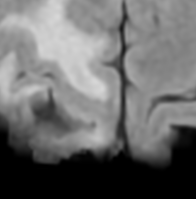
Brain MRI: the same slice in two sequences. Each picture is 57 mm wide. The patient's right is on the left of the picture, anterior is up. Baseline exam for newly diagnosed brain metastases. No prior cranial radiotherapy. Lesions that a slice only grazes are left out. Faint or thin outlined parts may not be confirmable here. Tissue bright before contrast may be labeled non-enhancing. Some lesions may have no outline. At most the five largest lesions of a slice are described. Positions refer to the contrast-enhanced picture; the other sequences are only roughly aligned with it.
FLAIR image.
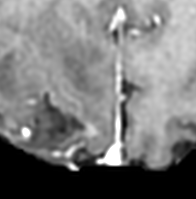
Contrast-enhanced T1-weighted image.
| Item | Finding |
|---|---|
| Cavity | in the right frontoparietal region, 17 × 16 mm, edema 48 × 24 mm |
| Lesion 1 | enhancing tissue at the cavity margin in the right frontoparietal region, 12 × 5 mm in two parts, within the edema around the cavity |